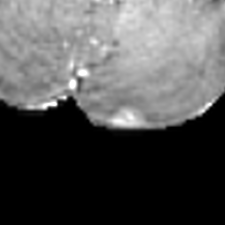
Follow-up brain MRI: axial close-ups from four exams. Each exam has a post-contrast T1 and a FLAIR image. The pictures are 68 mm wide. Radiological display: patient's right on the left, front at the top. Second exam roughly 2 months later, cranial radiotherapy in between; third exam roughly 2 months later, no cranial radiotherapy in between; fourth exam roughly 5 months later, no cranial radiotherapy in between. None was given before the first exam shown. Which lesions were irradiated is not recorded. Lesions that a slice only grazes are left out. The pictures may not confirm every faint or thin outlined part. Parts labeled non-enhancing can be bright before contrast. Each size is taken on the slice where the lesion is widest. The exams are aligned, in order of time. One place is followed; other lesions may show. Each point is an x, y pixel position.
First exam: 10 × 7 mm, 0.18 mL, (125, 118).
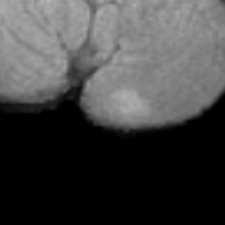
First exam, FLAIR: edema 11 × 9 mm at this level, 0.34 mL in all.
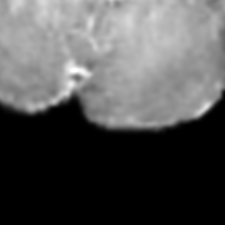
Second exam: 4 mm, 0.01 mL, faint, (127, 118).
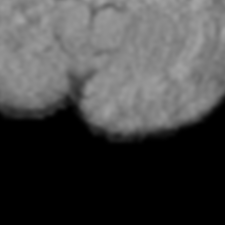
Second exam, FLAIR: no edema outlined at this level.
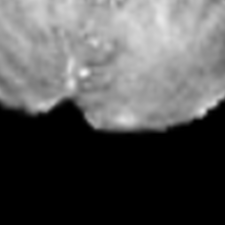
Third exam: 8 × 7 mm, 0.13 mL, (125, 117).
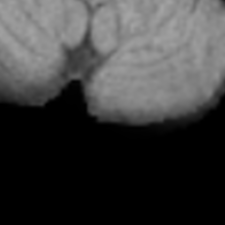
Third exam, FLAIR: no edema outlined at this level.
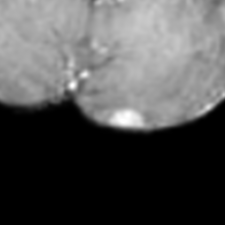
Fourth exam: 10 × 6 mm, 0.22 mL, (128, 119).
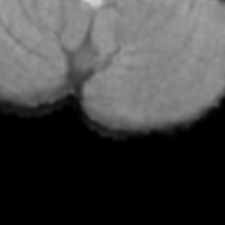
Fourth exam, FLAIR: no edema outlined at this level.
A metastasis in the left cerebellar hemisphere is followed. On the second exam, it is smaller: 4 mm, previously 10 mm (volume 0.18 to 0.01 mL). On the third exam, it increased from 4 to 8 mm (volume 0.01 to 0.13 mL). On the fourth exam, it increased from 8 to 10 mm (volume 0.13 to 0.22 mL).